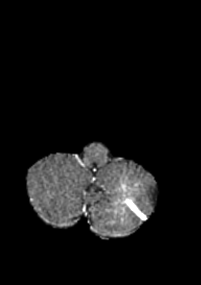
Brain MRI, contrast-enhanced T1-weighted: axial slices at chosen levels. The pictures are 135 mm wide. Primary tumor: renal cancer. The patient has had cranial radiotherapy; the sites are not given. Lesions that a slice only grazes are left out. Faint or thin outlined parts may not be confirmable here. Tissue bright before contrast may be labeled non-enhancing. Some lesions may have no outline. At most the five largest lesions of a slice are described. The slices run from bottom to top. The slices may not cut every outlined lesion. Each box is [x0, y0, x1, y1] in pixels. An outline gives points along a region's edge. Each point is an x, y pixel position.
Slice 1: No metastasis recorded here.
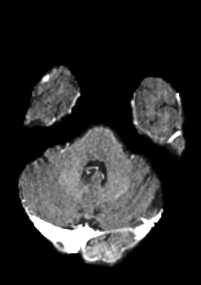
Slice 2: No metastasis is outlined at this level.
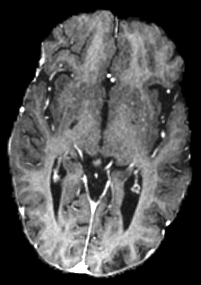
Slice 3: Lesion in the right temporo-occipital region, 3 mm.
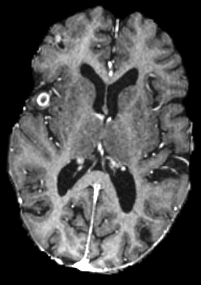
Slice 4: Enhancing nodule in the right fronto-insular region, 12 × 9 mm.
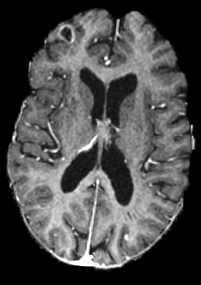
Slice 5: Centrally non-enhancing metastasis in the right frontal lobe, 14 × 12 mm; enhancing nodule in the left parieto-occipital region, 4 mm.
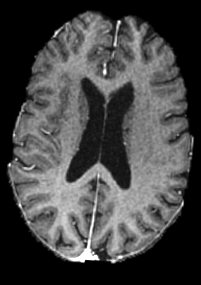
Slice 6: Metastasis in the right frontal lobe, 3 mm.
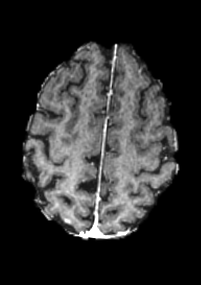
Slice 7: Enhancing metastasis in the right parietal lobe, 6 × 4 mm.
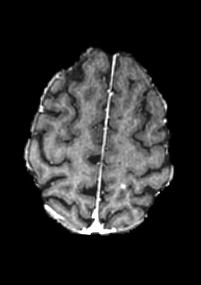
Slice 8: Enhancing metastasis in the left frontoparietal region, 6 × 5 mm.
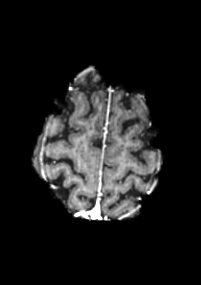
Slice 9: No metastasis is outlined at this level.
Six metastases are outlined on this exam, with a total volume of 1.5 mL. The largest by volume lies in the right frontal lobe and measures 14 × 12 mm.